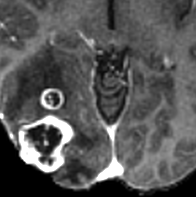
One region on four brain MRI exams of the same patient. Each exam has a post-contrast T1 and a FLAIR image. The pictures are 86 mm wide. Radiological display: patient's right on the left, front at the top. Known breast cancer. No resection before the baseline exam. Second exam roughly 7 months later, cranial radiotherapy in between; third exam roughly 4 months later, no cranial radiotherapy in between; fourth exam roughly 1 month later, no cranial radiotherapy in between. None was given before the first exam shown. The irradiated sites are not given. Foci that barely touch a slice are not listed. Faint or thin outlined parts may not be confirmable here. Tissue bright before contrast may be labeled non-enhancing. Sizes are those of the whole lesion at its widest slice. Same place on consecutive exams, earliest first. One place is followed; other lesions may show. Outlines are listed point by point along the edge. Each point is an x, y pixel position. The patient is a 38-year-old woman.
First exam: 12 × 12 mm, 0.68 mL, outline (51, 87) (60, 89) (65, 94) (65, 104) (54, 113) (48, 109) (44, 109) (39, 102) (44, 89).
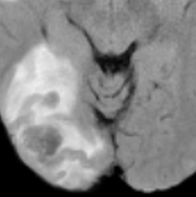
First exam, FLAIR: edema 65 × 41 mm at this level.
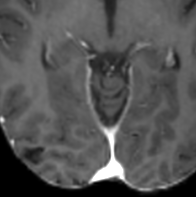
Second exam: no lesion outlined at this place.
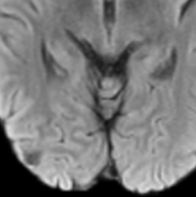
Second exam, FLAIR image.
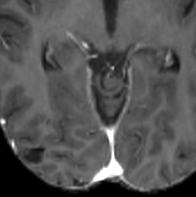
Third exam: no lesion outlined at this place.
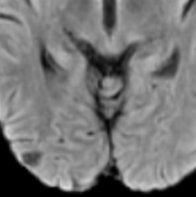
Third exam, FLAIR image.
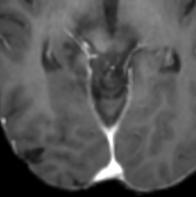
Fourth exam: no lesion outlined at this place.
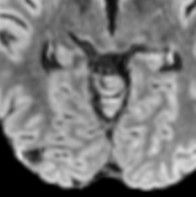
Fourth exam, FLAIR image.
Findings: A metastasis in the right temporo-occipital region is followed. On the second exam, it is not outlined any more (12 mm before). On the third exam, it still has no outline. On the fourth exam, it still has no outline.
Impression: Lesion in the right temporo-occipital region: no longer outlined.